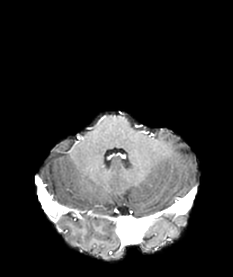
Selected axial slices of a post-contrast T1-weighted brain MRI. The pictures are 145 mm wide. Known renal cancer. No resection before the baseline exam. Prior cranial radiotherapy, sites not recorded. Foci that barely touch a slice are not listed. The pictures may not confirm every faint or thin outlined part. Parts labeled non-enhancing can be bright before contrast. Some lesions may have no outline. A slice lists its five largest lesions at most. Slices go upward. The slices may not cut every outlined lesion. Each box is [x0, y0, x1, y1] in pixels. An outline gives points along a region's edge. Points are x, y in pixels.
Slice 1: No lesion marked on this slice.
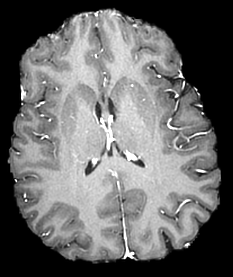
Slice 2: No lesion marked on this slice.
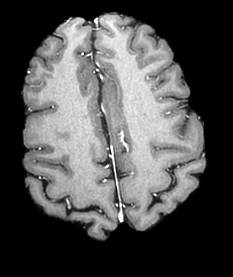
Slice 3: No metastasis recorded here.
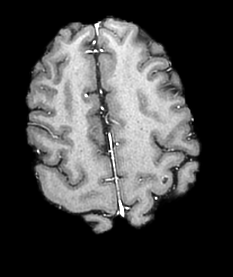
Slice 4: Enhancing tissue at the cavity margin in the left frontoparietal region, 8 × 6 mm in two parts, parts at (164, 185) and (162, 176); surgical cavity in the left frontoparietal region, 5 mm.
Surgical cavity in the left frontoparietal region, 5 × 3 mm, with 0.07 mL of enhancing tissue at its margin.